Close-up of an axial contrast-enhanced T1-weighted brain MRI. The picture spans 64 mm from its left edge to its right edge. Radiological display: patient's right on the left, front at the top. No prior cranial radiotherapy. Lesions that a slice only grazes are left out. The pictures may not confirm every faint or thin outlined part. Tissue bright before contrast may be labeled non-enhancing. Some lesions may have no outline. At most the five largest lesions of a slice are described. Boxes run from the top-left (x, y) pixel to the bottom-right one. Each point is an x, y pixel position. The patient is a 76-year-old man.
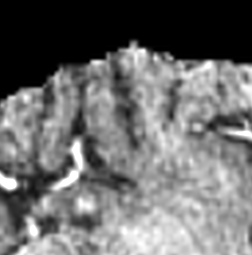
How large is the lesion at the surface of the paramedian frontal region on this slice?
About 3 mm.
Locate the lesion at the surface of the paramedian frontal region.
Box (90, 60) to (101, 66).
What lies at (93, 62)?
There is an enhancing lesion at the surface of the paramedian frontal region, measuring 3 mm.